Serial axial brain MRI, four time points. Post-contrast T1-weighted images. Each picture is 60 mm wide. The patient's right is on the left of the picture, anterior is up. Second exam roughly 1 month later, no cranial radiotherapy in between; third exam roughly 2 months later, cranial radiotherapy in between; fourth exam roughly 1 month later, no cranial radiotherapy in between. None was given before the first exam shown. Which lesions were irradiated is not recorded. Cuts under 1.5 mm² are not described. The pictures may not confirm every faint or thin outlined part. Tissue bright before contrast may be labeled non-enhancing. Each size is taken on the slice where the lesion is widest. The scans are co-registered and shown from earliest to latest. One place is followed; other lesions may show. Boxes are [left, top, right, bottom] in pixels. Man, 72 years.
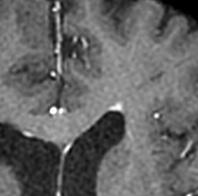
First exam: 5 mm, 0.03 mL, box [109, 101, 123, 111].
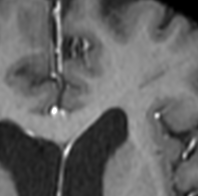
Second exam: no lesion outlined at this place.
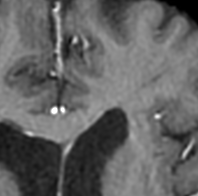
Third exam: no lesion outlined at this place.
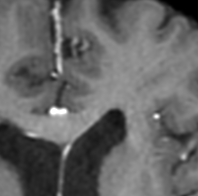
Fourth exam: no lesion outlined at this place.
A lesion in the left fronto-insular region is followed. On the second exam, it has no outline now; it measured 5 mm. On the third exam, it still has no outline. On the fourth exam, it still has no outline.